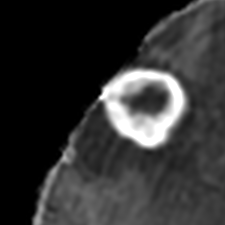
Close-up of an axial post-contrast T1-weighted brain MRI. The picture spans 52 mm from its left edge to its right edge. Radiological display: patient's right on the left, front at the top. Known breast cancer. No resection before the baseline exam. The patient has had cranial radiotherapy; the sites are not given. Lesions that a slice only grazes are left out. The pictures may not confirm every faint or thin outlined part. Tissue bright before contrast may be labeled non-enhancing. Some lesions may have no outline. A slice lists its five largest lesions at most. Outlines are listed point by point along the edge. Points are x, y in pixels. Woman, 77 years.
An enhancing metastasis in the right frontal lobe measures 20 × 19 mm. A non-enhancing core lies within it. In the picture: outline (138, 66) (171, 71) (188, 94) (182, 122) (160, 149) (121, 139) (104, 119) (104, 91).